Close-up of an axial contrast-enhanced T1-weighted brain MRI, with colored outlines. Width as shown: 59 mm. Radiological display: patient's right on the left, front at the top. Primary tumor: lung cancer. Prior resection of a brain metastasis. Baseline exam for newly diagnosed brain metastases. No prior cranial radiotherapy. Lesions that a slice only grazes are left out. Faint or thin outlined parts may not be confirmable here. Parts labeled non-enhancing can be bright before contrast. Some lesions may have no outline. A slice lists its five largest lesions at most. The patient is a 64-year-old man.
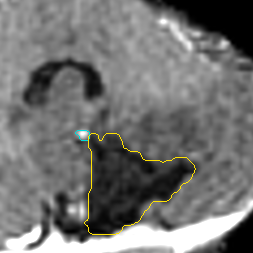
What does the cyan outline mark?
Enhancing tissue at the cavity margin, 3 mm, lies in the cerebellum near the midline.
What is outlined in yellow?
There is a surgical cavity in the left cerebellar hemisphere, 29 × 23 mm on this slice.